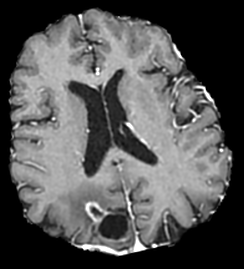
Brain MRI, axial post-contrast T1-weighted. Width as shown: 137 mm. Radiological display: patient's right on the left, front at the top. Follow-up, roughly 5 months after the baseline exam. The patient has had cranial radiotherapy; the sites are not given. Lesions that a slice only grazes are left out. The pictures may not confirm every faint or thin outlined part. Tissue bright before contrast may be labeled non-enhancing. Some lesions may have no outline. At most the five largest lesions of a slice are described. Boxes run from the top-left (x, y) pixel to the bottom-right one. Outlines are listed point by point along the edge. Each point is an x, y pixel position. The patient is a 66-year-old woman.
{"cavity": "in the right parieto-occipital region, 29 × 25 mm; box (90, 204) to (130, 242)", "lesion 1": "enhancing tissue at the cavity margin in the right parietal lobe, 13 mm long and up to 3 mm thick; outline 91,200 95,200 98,202 103,208 103,213 100,212 94,205 93,204 90,206 90,210 96,217 97,220 96,222 94,222 91,218 86,214 85,211 85,204 86,202 88,202"}